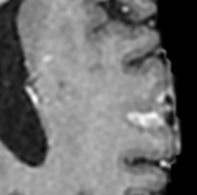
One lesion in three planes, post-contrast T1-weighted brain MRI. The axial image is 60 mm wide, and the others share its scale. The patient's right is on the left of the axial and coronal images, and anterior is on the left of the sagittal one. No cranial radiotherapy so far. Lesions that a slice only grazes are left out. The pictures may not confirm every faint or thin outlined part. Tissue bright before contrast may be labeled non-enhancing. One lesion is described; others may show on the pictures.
Axial: 13 × 9 mm in two parts.
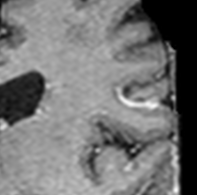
Coronal: 10 × 3 mm.
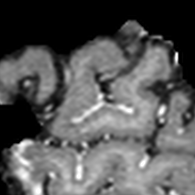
Sagittal: 16 × 8 mm in two parts.
Findings: The images show a metastatic lesion in the left frontoparietal region. It measures 13 × 9 mm in the axial plane and 10 mm in total height, with a volume of 0.18 mL.